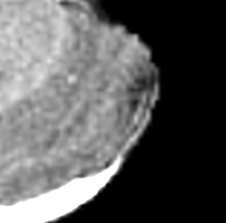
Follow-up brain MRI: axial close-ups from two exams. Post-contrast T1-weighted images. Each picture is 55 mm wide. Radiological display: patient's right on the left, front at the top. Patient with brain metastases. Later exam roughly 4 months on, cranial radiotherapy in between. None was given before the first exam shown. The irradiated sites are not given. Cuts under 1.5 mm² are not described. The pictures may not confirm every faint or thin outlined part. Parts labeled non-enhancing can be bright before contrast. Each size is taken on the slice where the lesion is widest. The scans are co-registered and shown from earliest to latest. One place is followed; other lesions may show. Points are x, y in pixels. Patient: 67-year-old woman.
First exam: 2 mm, 0.007 mL, (72, 79).
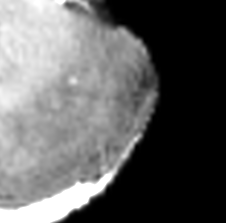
Second exam: 2 mm, 0.006 mL, (72, 79).
{"lesion": "lesion in the left cerebellar hemisphere", "second exam": "measures 2 mm against 2 mm before (volume 0.007 to 0.006 mL)"}